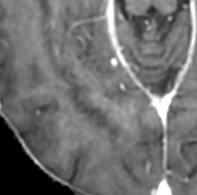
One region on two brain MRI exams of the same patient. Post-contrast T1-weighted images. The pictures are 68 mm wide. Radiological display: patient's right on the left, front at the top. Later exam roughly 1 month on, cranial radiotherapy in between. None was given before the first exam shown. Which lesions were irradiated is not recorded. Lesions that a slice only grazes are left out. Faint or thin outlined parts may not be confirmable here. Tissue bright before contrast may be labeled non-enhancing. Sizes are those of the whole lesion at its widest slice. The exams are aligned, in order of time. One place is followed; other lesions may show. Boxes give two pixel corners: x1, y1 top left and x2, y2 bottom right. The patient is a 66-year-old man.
First exam: 4 mm, 0.02 mL, box x1=111 y1=58 x2=117 y2=68.
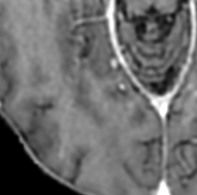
Second exam: 4 mm, 0.02 mL, box x1=111 y1=58 x2=117 y2=68.
{"lesion": "lesion near the tentorium on the right", "second exam": "measures 4 mm against 4 mm before (volume 0.02 to 0.02 mL)"}